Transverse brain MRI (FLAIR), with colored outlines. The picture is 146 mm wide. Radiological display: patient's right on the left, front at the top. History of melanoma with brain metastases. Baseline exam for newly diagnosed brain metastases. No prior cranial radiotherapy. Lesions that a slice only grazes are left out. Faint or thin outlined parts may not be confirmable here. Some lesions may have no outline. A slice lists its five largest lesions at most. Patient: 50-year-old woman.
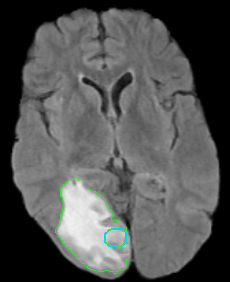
Cyan: tumor; green: edema.
{"lesion 1": "lesion near the tentorium on the right, 15 × 14 mm, edema 66 × 40 mm"}